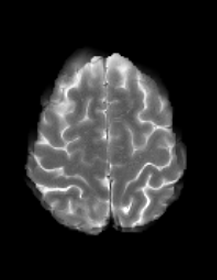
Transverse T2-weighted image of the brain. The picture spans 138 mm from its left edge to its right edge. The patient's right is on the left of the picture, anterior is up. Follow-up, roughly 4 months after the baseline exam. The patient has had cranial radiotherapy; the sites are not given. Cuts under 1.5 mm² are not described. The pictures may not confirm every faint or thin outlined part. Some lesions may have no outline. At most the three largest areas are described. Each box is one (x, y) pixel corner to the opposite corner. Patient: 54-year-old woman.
{"edema 1": "13 × 8 mm; box (75, 199) to (91, 214)"}